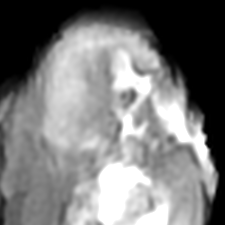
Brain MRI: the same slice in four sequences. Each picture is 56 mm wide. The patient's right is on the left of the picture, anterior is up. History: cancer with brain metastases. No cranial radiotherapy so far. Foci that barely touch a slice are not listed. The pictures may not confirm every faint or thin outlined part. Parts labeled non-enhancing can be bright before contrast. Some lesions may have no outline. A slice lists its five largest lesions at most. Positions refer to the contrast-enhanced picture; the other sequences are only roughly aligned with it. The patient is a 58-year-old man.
T2 FLAIR image.
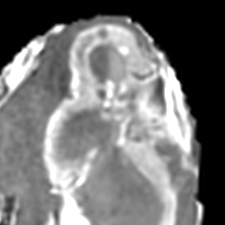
Contrast-enhanced T1-weighted image.
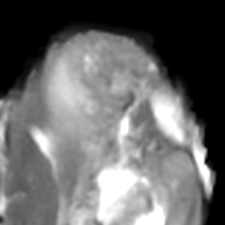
T2-weighted image.
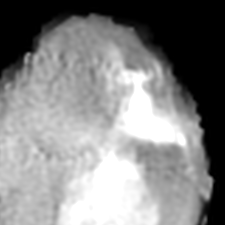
Pre-contrast T1-weighted image.
Findings: Postoperative cavity in the left temporal lobe, 25 × 15 mm. Outlined tumor tissue touching the cavity, 54 × 38 mm in the part shown, lies in the left cerebral hemisphere. It has a part labeled non-enhancing. T2/FLAIR-bright signal of 20 × 8 mm, in keeping with edema, is outlined beside it.
Impression: Outlined tumor tissue touching the cavity in the left cerebral hemisphere.